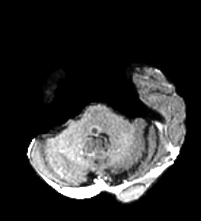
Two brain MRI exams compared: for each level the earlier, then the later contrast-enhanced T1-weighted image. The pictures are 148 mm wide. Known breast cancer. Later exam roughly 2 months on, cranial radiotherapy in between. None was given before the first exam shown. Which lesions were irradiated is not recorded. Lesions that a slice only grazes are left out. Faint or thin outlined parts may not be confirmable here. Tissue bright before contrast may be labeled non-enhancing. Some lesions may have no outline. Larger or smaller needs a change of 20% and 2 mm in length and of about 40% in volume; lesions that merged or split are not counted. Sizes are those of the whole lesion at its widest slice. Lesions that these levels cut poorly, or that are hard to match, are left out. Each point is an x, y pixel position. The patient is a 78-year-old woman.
Level 1, earlier: lesion in the brainstem, 10 mm.
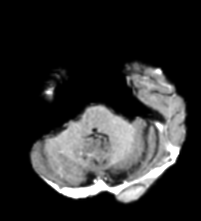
Level 1, later: the lesion in the brainstem measures 9 mm, previously 10 mm (volume 0.30 to 0.09 mL).
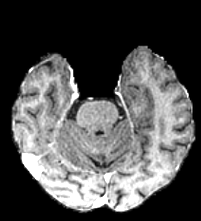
Level 2, earlier: lesion in the left temporal lobe, 5 mm, (181, 119).
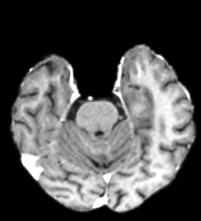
Level 2, later: the lesion in the left temporal lobe has shrunk from 5 to 3 mm (volume 0.03 to 0.008 mL), (182, 120).
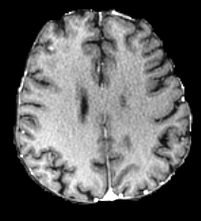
Level 3, earlier: lesion in the right frontal lobe, 5 mm, (50, 47).
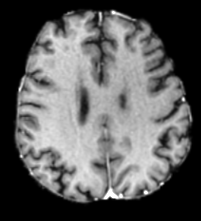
Level 3, later: the lesion in the right frontal lobe measures 4 mm against 5 mm before (volume 0.04 to 0.02 mL), (49, 46).
{"outlined metastases": "3 earlier, 3 later", "their volume": "0.37 to 0.12 mL", "changes": "one smaller"}